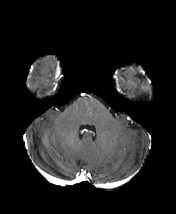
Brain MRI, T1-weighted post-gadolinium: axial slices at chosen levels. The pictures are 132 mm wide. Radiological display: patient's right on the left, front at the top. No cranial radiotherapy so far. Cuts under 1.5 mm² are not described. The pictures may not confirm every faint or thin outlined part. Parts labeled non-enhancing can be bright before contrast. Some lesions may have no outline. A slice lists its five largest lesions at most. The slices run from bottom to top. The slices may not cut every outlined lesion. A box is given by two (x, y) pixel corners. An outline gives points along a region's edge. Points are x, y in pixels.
Slice 1: No metastasis recorded here.
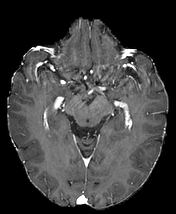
Slice 2: No metastasis recorded here.
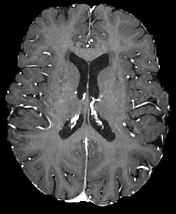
Slice 3: No metastasis is outlined at this level.
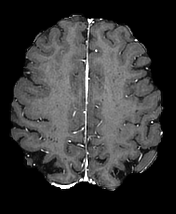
Slice 4: No metastasis is outlined at this level.
No enhancing metastasis is recorded on this study.